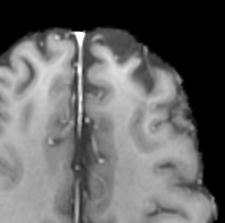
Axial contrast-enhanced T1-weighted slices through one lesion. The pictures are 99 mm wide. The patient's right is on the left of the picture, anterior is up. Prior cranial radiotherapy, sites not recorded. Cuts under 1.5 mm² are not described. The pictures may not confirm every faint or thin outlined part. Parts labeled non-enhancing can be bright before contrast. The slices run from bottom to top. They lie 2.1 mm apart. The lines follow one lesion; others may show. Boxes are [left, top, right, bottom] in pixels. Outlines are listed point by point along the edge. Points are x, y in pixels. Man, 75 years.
Slice 1: the lesion has no outline here.
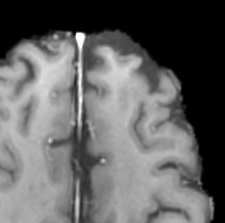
Slice 2: 2 mm, faint, box [143, 94, 148, 98].
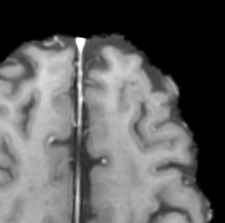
Slice 3: 9 mm from end to end in two parts, with a non-enhancing core, parts at box [142, 89, 151, 98] and box [153, 100, 157, 105].
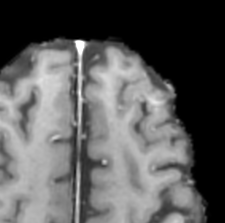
Slice 4: 12 mm from end to end in two parts, with a non-enhancing core, parts at outline 138,89 145,89 146,90 148,90 149,93 146,94 142,91 141,91 139,93 136,92 136,90 and outline 150,98 153,98 159,101 160,104 159,105 153,106 149,101.
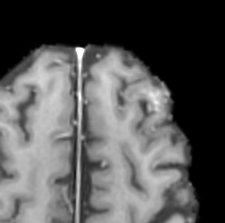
Slice 5: 13 mm from end to end in three parts, with a non-enhancing core, parts at outline 139,89 147,90 148,93 144,93 143,92 140,94 135,94 133,93 134,90 138,90 and outline 150,92 158,94 157,99 160,103 156,106 152,105 152,101 149,98 and outline 151,84 154,85 154,88 151,87.
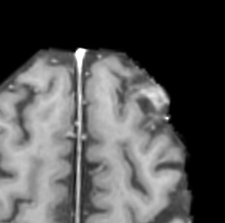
Slice 6: 12 mm long and up to 3 mm thick, outline 156,87 158,87 167,96 168,98 168,103 165,103 164,102 162,97 160,95 159,95 157,97 156,99 156,103 154,103 154,100 150,97 148,97 148,96 144,93 144,91 148,93 155,92 156,91.
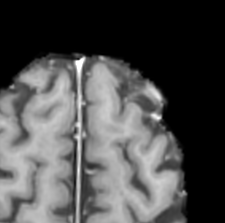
Slice 7: 10 × 3 mm, outline 148,84 153,85 154,87 162,94 162,101 158,101 156,99 155,96 148,89 147,86.
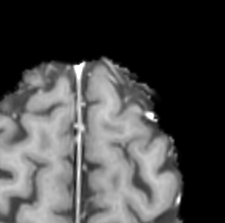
Slice 8: the lesion has no outline here.
There is a plaque-like enhancing deposit over the left frontal region. It extends over 15 mm in the axial plane and 13 mm in height; volume 0.24 mL. The non-enhancing core makes up 40% of its volume.